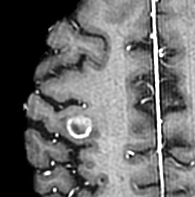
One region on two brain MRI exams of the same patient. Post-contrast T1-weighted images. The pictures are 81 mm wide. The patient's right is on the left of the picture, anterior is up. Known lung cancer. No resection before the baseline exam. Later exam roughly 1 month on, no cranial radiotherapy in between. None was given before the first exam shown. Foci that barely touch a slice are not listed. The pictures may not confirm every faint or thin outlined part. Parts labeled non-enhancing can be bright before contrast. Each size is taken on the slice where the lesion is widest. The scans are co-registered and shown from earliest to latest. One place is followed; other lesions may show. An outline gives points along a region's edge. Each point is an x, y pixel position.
First exam: 12 × 11 mm, 0.65 mL, outline (72, 115) (84, 115) (90, 119) (94, 128) (89, 137) (81, 140) (70, 137) (67, 132) (67, 121).
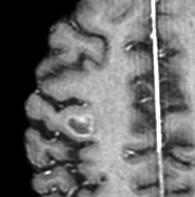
Second exam: 14 × 12 mm, 0.86 mL, outline (70, 114) (92, 115) (96, 124) (94, 135) (88, 139) (72, 137) (64, 123).
Findings: A lesion in the right frontoparietal region is followed. On the second exam, it measures 14 mm, previously 12 mm (volume 0.65 to 0.86 mL).